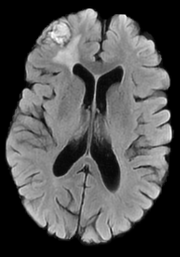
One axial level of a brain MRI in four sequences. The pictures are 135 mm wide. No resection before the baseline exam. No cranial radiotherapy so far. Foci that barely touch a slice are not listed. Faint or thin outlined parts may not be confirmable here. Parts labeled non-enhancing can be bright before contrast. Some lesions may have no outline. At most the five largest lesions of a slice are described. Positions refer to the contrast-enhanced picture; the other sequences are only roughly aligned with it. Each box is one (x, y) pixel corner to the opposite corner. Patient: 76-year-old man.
FLAIR image.
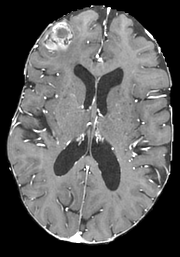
Contrast-enhanced T1-weighted image.
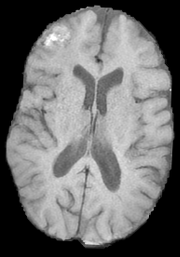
Unenhanced T1-weighted image.
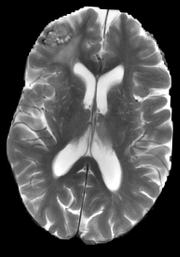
T2-weighted image.
There is a lesion in the right frontal lobe, measuring 26 × 21 mm. It has a part labeled non-enhancing. T2/FLAIR-bright signal of 28 × 20 mm, in keeping with edema, is outlined beside it. Position: box (42, 20) to (75, 51).